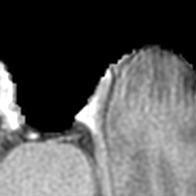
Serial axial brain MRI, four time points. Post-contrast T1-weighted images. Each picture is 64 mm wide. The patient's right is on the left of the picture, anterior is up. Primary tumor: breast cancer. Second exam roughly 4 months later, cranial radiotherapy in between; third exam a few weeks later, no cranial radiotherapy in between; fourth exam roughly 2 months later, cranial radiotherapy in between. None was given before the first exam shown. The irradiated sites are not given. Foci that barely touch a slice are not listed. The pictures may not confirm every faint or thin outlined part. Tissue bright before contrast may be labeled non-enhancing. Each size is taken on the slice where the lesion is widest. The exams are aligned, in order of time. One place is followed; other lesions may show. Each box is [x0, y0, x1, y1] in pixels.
First exam: no lesion outlined at this place.
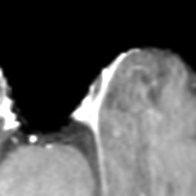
Second exam: 4 mm, 0.01 mL, faint, box [111, 128, 122, 137].
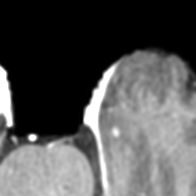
Third exam: 4 mm, 0.03 mL, box [111, 127, 120, 138].
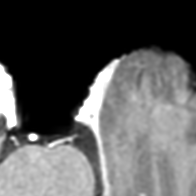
Fourth exam: no lesion outlined at this place.
Findings: A lesion in the left temporal lobe is followed. On the second exam, it is new, measuring 4 mm. On the third exam, it measures 4 mm, previously 4 mm (volume 0.01 to 0.03 mL). On the fourth exam, it is no longer outlined (previously 4 mm).